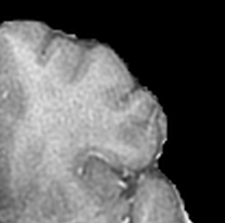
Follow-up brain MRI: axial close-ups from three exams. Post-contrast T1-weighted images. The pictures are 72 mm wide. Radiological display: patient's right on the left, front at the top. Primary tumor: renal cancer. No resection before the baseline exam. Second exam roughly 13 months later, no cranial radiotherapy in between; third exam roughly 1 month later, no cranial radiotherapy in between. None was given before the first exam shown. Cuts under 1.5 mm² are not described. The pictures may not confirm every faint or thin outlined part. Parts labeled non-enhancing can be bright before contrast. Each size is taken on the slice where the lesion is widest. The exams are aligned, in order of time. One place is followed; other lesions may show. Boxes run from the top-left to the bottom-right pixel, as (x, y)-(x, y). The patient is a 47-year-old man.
First exam: no lesion outlined at this place.
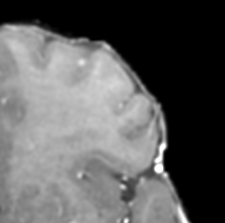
Second exam: 3 mm, 0.009 mL, faint, box (76, 58)-(84, 65).
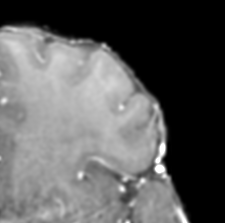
Third exam: 2 mm, 0.007 mL, faint, box (76, 60)-(82, 66).
The images follow a lesion in the left frontal lobe. On the second exam, it was not there before and measures 3 mm. On the third exam, it measures 2 mm against 3 mm before (volume 0.009 to 0.007 mL).